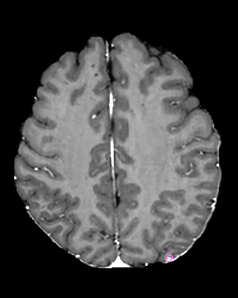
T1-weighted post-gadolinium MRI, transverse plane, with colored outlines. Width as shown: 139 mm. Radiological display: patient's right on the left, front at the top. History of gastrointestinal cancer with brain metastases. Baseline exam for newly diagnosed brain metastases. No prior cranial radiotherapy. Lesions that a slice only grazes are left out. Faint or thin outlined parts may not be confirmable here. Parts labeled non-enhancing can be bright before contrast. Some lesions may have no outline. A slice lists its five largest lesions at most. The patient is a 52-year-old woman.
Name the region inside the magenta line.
An enhancing nodule, 4 mm, lies in the left parieto-occipital region.